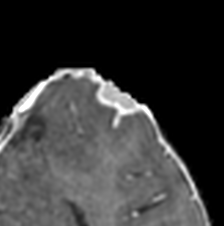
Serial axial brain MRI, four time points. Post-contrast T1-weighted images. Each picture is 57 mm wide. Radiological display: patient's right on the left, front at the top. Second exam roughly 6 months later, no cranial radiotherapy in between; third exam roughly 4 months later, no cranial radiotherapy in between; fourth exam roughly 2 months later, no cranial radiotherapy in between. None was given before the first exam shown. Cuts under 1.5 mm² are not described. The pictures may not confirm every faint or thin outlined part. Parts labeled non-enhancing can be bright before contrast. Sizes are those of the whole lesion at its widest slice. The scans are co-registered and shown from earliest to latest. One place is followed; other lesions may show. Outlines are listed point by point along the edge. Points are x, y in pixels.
First exam: 28 mm across, 1.4 mL, outline 80,68 94,68 103,81 114,82 141,106 148,107 159,129 151,126 150,119 142,111 119,115 113,107 106,107 97,101 96,87 88,82 85,74 79,74.
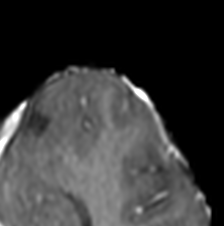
Second exam: no lesion outlined at this place.
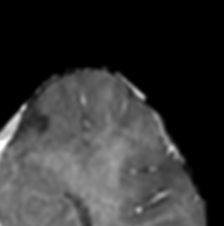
Third exam: no lesion outlined at this place.
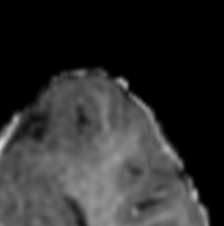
Fourth exam: no lesion outlined at this place.
{"lesion": "plaque-like enhancing deposit over the left temporal region", "second exam": "is no longer outlined (previously 28 mm)", "third exam": "still has no outline", "fourth exam": "still has no outline"}